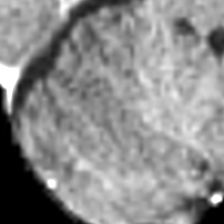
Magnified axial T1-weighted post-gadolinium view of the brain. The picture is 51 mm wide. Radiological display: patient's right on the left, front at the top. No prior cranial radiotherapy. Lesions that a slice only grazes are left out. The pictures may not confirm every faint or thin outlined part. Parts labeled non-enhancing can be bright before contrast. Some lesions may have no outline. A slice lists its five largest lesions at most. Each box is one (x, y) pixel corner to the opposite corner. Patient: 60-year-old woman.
- A metastasis, 4 mm, lies in the right cerebellar hemisphere. Position: box (78, 158) to (91, 171).